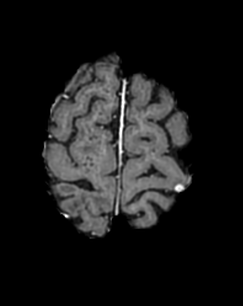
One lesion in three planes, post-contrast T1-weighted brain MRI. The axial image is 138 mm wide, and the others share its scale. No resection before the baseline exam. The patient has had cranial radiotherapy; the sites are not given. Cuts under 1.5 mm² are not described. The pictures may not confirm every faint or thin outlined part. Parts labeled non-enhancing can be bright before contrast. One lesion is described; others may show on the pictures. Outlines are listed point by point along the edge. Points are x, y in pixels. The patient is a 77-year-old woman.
Axial: 6 × 5 mm, outline 177,184 184,185 185,190 180,193 176,192 175,185.
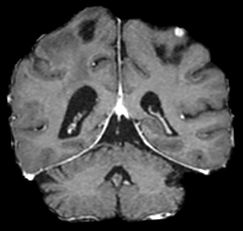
Coronal: 7 × 6 mm, outline 176,27 183,28 185,34 182,38 178,38 175,36 175,28.
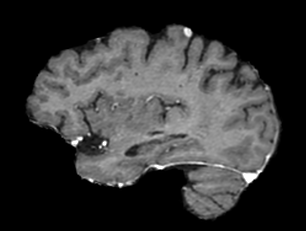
Sagittal: 7 × 5 mm, outline 185,27 190,28 191,31 193,32 191,38 187,38 185,36 184,34.
Findings: The images show an enhancing nodule at the surface of the left frontoparietal region. It measures 6 × 5 mm in the axial plane and 6 mm in total height, with a volume of 0.08 mL.